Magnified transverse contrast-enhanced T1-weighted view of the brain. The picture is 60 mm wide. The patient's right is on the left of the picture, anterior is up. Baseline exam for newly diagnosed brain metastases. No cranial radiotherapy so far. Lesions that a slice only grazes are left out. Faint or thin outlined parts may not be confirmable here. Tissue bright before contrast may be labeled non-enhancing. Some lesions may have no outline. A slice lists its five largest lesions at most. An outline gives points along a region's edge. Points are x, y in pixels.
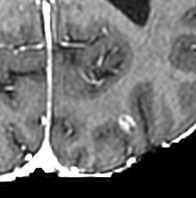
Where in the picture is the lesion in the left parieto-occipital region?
Outline (121, 113) (128, 113) (136, 119) (138, 126) (134, 133) (129, 134) (120, 129) (116, 120).
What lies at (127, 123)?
An enhancing metastasis in the left parieto-occipital region measures 7 × 6 mm.